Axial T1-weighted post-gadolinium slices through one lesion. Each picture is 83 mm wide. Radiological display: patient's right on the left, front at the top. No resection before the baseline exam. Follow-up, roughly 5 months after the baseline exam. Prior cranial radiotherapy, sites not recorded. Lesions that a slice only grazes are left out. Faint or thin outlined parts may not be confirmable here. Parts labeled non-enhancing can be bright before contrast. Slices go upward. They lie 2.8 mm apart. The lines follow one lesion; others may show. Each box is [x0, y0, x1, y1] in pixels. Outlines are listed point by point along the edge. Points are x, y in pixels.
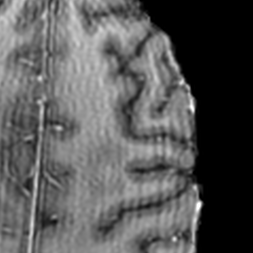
Slice 1: the lesion has no outline here.
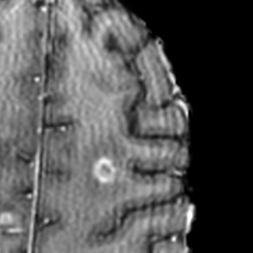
Slice 2: 10 × 9 mm, outline 103,156 112,159 118,167 116,179 111,184 102,184 93,175 93,165.
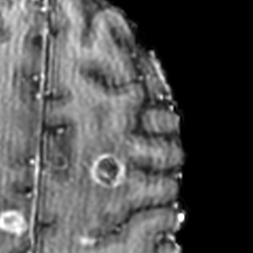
Slice 3: 13 × 12 mm, with a non-enhancing core, outline 104,152 117,154 126,169 122,184 116,188 103,188 88,176 93,159.
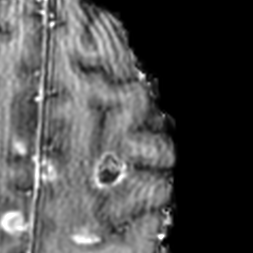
Slice 4: 14 × 12 mm, with a non-enhancing core, outline 106,150 111,150 124,160 127,166 127,177 116,188 102,191 93,188 91,173 95,159.
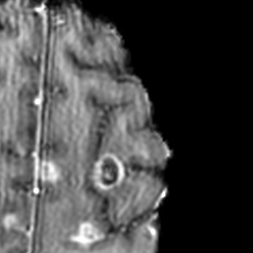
Slice 5: 13 × 11 mm, with a non-enhancing core, outline 104,154 115,154 123,165 122,182 105,191 93,186 93,167.
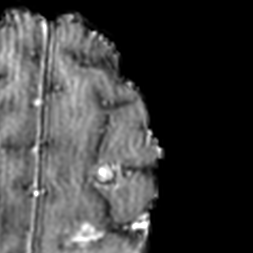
Slice 6: 11 × 10 mm, with a non-enhancing core, outline 105,158 120,165 122,178 116,181 118,188 113,184 107,188 102,186 95,188 95,183 98,182 97,168.
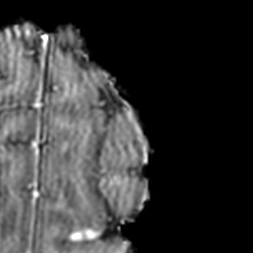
Slice 7: 5 mm, box [99, 173, 108, 186].
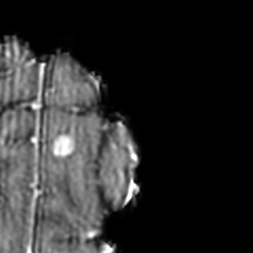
Slice 8: the lesion has no outline here.
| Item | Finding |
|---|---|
| Lesion | enhancing lesion in the left frontal lobe |
| Size | 14 × 12 mm axial, 19 mm high, 1.3 mL |
| Non-enhancing core | 29% |